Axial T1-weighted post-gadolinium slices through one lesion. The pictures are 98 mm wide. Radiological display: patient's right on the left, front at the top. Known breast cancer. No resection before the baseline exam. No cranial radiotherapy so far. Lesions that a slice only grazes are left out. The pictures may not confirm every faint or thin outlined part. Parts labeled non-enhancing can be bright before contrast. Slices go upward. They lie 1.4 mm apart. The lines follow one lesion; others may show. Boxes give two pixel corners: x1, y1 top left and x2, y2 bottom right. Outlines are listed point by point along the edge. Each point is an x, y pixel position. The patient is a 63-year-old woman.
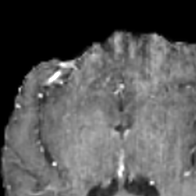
Slice 1: the lesion has no outline here.
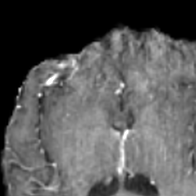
Slice 2: 3 mm, faint, box x1=142 y1=82 x2=146 y2=88.
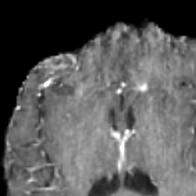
Slice 3: 6 × 5 mm, outline 142,82 148,84 148,89 146,92 138,92 137,86.
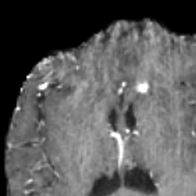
Slice 4: 8 × 7 mm, outline 145,79 150,88 148,93 138,93 136,91 136,85 138,82 142,82.
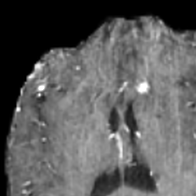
Slice 5: 8 × 7 mm, outline 145,78 150,89 148,93 138,93 135,86.
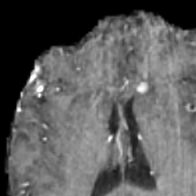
Slice 6: 7 × 6 mm, outline 141,82 146,82 148,84 147,92 137,92 136,88.
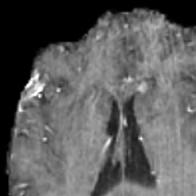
Slice 7: 7 × 6 mm, outline 142,82 148,84 146,93 140,93 136,90.
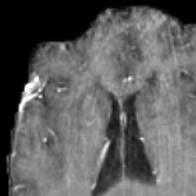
Slice 8: the lesion has no outline here.
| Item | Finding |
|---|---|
| Lesion | metastasis in the left cerebral hemisphere |
| Size | 8 × 7 mm axial, 8 mm high, 0.21 mL |